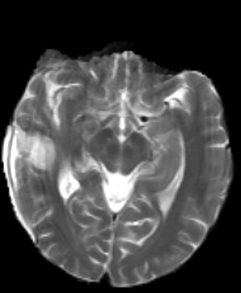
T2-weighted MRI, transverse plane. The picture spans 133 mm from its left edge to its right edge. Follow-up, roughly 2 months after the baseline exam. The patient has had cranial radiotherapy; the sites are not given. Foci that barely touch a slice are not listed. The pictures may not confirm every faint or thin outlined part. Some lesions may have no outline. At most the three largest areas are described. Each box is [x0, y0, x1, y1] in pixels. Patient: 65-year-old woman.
The surgical cavity in the right temporoparietal region is bordered by 23 × 16 mm of bright signal, edema or treatment change. Extent of the bright signal: box [24, 135, 58, 174].